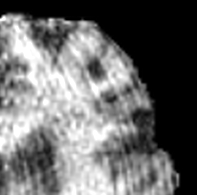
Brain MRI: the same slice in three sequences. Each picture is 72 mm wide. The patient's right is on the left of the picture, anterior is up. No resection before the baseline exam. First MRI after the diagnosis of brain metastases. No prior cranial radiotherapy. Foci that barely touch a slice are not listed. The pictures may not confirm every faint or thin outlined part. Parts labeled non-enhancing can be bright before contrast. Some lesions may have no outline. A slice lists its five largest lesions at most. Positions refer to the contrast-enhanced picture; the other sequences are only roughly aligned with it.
Post-contrast T1-weighted image.
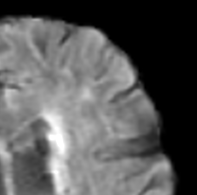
FLAIR image.
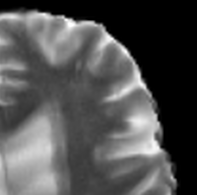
T2-weighted image.
Findings: There is an enhancing lesion in the left frontal lobe, measuring 6 × 5 mm. There is no edema around it at this level.
Impression: Enhancing lesion in the left frontal lobe.